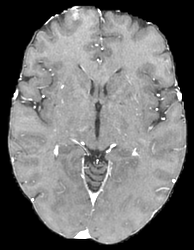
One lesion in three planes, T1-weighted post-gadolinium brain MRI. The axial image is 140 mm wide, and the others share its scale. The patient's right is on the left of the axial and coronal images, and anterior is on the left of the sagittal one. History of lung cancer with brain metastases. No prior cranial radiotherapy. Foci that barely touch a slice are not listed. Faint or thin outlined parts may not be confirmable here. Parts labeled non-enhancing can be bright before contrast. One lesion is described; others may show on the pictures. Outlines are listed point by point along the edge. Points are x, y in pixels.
Axial: 8 × 6 mm, outline 75,9 78,9 78,10 80,12 78,13 79,18 73,19 72,15 73,14 73,11 74,11.
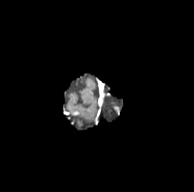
Coronal: 6 × 5 mm, outline 75,109 77,111 78,111 78,112 80,111 80,113 78,115 73,115 73,110.
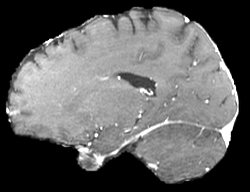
Sagittal: 8 × 5 mm, outline 11,110 13,111 19,110 19,113 18,113 16,116 12,116 12,115 10,116 9,112.
- The images show a metastasis in the right frontal lobe.
- Overall size: 8 × 6 mm axially, 5 mm craniocaudally; volume 0.07 mL.